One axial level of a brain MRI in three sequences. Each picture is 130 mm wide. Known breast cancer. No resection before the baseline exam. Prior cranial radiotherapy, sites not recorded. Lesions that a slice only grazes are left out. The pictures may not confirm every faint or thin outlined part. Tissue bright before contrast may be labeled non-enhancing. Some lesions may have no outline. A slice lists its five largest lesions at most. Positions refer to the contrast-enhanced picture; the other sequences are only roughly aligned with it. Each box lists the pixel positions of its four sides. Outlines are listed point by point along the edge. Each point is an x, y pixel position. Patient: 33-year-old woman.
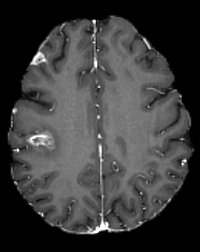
T1-weighted post-gadolinium image.
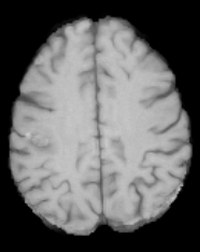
Unenhanced T1-weighted image.
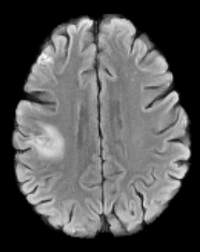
FLAIR image.
Findings: Three lesions are outlined on this slice. There is an enhancing lesion in the right frontal region, measuring 4 mm. Position: box left=13, top=108, right=17, bottom=114. An enhancing mass, 19 × 13 mm, lies in the right frontoparietal region. A small part of it does not enhance. Bright T2/FLAIR signal (edema or treatment change) of 27 × 22 mm surrounds it. In the picture: outline (26, 132) (30, 133) (48, 132) (53, 136) (53, 144) (47, 148) (45, 151) (37, 150) (35, 147) (28, 143) (28, 137) (26, 136). In the right frontal lobe there is an enhancing lesion, 10 × 7 mm. Bright T2/FLAIR signal (edema or treatment change) of 8 × 8 mm is outlined beside it. In the picture: outline (38, 53) (45, 54) (46, 61) (42, 64) (33, 65) (32, 62).
Impression: Multiple brain metastases.